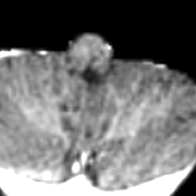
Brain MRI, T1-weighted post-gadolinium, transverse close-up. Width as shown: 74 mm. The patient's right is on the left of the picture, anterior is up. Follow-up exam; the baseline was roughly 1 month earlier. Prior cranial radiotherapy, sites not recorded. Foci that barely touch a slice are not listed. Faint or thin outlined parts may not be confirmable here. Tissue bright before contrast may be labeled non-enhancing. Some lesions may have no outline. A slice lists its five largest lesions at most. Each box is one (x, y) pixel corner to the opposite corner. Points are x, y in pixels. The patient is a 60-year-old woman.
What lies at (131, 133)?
There is an enhancing lesion in the left cerebellar hemisphere, measuring 3 mm.
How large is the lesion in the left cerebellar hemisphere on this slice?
About 3 mm.
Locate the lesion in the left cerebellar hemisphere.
Box (128, 130) to (134, 136).